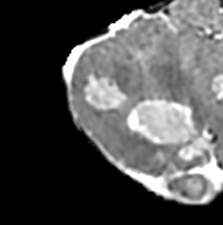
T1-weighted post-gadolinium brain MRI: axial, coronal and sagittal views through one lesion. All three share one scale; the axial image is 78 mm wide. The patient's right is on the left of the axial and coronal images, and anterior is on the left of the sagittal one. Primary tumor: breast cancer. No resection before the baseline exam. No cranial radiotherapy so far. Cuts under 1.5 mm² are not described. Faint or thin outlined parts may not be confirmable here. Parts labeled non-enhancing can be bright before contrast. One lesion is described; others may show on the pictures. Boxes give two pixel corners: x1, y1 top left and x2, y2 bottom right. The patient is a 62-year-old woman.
Axial: 16 × 12 mm, box x1=85 y1=75 x2=126 y2=112.
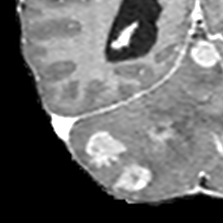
Coronal: 14 × 14 mm, box x1=85 y1=129 x2=126 y2=168.
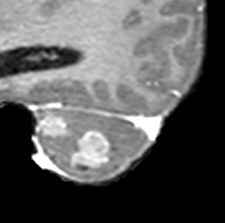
Sagittal: 17 × 13 mm, box x1=70 y1=129 x2=110 y2=174.
- The images show a metastasis in the right cerebellar hemisphere.
- It measures 16 × 12 mm in the axial plane and 15 mm in total height, with a volume of 1.3 mL.